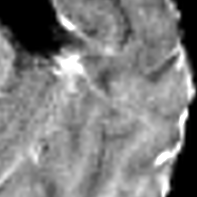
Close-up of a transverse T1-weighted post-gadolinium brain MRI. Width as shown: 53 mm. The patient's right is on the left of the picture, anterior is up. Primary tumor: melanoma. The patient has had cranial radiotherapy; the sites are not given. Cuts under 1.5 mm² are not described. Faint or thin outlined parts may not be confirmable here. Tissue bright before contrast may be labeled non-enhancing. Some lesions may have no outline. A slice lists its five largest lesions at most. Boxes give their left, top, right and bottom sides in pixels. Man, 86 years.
Findings: In the left temporal lobe there is an enhancing lesion, 4 mm. In the picture: box left=105, top=43, right=113, bottom=56.
Impression: Enhancing metastasis in the left temporal lobe.